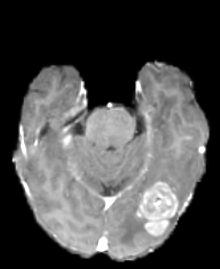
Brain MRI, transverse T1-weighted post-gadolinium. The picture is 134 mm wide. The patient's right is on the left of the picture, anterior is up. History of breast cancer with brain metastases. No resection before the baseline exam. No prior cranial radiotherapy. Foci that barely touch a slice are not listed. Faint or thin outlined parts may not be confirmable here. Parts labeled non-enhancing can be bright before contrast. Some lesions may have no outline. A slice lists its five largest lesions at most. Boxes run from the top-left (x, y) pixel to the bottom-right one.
An enhancing mass near the tentorium on the left measures 34 × 26 mm. It is partly non-enhancing. Position: box (134, 182) to (179, 236).